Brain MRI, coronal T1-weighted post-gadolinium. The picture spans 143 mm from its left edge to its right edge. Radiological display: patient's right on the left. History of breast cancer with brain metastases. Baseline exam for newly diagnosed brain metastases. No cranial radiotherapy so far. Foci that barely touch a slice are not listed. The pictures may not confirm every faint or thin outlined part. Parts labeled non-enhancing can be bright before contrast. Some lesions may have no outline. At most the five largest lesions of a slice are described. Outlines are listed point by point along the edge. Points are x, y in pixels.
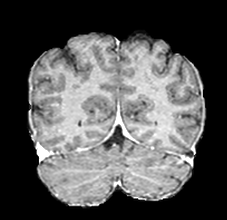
Two metastases lie at this level. Over the right cerebral hemisphere there is a plaque-like enhancing deposit, 50 mm from end to end in two parts. Position: parts at outline 35,61 37,61 37,64 35,66 35,68 33,72 33,75 31,78 32,79 31,82 33,85 33,91 31,93 31,104 29,104 29,88 30,87 29,86 29,78 31,74 31,67 33,66 and outline 29,110 31,110 31,118 32,119 32,122 35,127 35,130 37,132 36,134 37,135 37,139 35,140 32,140 31,139 31,135 33,134 33,131 31,129 31,126 29,123. A plaque-like enhancing deposit, 49 mm long and up to 3 mm thick, lies over the left cerebral hemisphere. Location in the picture: outline 191,63 197,69 199,73 199,77 202,82 202,85 203,86 203,96 204,97 204,107 205,108 204,127 203,128 202,134 199,138 198,141 196,141 196,137 198,134 198,132 202,126 202,125 201,124 202,121 202,112 203,111 203,108 202,107 202,100 201,99 202,93 198,85 198,80 196,78 196,73 191,66.